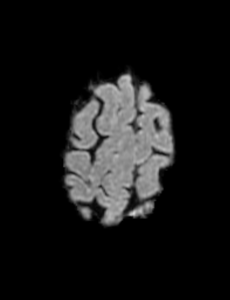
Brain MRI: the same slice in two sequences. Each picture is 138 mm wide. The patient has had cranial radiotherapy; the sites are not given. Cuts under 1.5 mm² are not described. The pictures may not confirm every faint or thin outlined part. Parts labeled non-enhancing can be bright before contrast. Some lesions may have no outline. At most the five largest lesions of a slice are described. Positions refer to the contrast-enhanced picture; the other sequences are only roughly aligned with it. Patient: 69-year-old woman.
T2 FLAIR image.
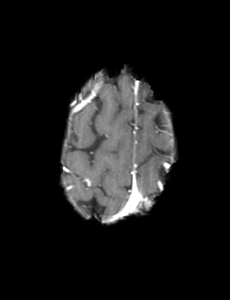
T1-weighted post-gadolinium image.
An enhancing lesion, 6 × 4 mm, lies in the right frontoparietal region. T2/FLAIR-bright signal of 5 mm, in keeping with edema, is outlined beside it.